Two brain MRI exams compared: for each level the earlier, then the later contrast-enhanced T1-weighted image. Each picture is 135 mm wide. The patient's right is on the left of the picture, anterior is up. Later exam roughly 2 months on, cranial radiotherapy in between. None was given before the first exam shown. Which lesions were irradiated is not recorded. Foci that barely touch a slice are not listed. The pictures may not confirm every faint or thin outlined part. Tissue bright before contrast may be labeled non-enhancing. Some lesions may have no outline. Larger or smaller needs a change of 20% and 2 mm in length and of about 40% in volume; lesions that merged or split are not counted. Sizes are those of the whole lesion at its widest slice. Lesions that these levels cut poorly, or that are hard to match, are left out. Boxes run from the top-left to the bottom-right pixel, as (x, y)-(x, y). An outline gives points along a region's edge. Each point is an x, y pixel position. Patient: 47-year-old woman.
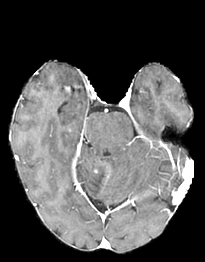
Level 1, earlier: lesion in the right temporal lobe, 6 mm, box (68, 128)-(73, 134); lesion in the right medial cerebellum, 5 mm, outline (95, 167) (99, 170) (99, 175) (92, 173).
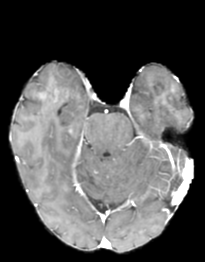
Level 1, later: the lesion in the right temporal lobe measures 6 mm against 6 mm before (volume 0.07 to 0.10 mL), outline (67, 129) (73, 129) (72, 135) (67, 135); the lesion in the right medial cerebellum is about the same size (5 and 5 mm), box (93, 170)-(99, 174).
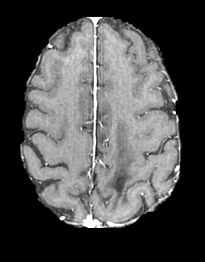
Level 2, earlier: lesion in the left frontal lobe, 4 mm, faint, box (105, 92)-(108, 96).
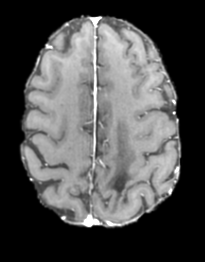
Level 2, later: the lesion in the left frontal lobe measures 4 mm, previously 4 mm (volume 0.02 to 0.02 mL), box (104, 92)-(108, 97).
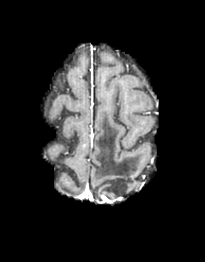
Level 3, earlier: lesion in the right frontal lobe, 4 mm.
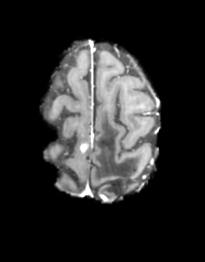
Level 3, later: the lesion in the right frontal lobe is larger: 10 mm, previously 4 mm.
{"outlined metastases": "4 earlier, 4 later", "their volume": "0.17 to 0.37 mL", "changes": "one larger, one stable"}